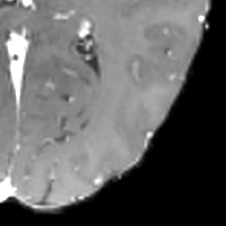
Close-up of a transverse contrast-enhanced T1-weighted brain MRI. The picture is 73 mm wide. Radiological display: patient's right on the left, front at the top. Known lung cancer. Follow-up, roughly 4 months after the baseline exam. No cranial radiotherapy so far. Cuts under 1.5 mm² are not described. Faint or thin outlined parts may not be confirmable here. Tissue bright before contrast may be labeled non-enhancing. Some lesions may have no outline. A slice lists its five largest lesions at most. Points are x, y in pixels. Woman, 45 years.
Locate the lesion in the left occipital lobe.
(100, 177).
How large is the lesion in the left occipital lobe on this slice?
About 4 mm.